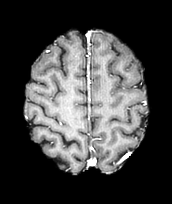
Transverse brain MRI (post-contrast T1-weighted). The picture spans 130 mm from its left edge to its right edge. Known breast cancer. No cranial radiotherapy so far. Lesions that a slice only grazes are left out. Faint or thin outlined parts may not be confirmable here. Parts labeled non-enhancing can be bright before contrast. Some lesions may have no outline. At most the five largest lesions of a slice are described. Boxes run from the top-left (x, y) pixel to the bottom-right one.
Findings: A poorly enhancing lesion in the right frontoparietal region measures 2 mm. Location in the picture: box (79, 126) to (81, 128).
Impression: Poorly enhancing lesion in the right frontoparietal region.